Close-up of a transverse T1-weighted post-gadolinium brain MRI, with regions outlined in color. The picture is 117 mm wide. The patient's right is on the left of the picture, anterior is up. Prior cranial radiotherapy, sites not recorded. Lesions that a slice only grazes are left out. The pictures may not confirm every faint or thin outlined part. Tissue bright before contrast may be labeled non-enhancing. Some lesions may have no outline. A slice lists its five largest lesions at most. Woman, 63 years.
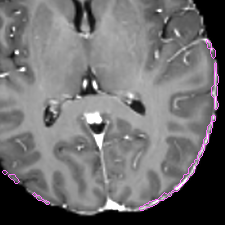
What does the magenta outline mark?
There is a plaque-like enhancing deposit over the right cerebral hemisphere, measuring 29 mm from end to end in four parts. It is faint on this slice. A thin, surface-based enhancing metastasis over the left cerebral hemisphere measures 86 mm from end to end in four parts. A thin, surface-based enhancing metastasis over the left cerebral hemisphere measures 10 × 3 mm. It barely stands out from the surrounding brain here.